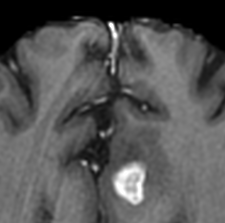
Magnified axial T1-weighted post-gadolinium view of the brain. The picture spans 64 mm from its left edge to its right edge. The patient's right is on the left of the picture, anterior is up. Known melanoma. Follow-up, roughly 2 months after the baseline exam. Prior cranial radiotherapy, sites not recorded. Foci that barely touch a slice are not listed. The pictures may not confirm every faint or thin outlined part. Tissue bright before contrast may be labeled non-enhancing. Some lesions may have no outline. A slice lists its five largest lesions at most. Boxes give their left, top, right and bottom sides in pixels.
- In the left frontal lobe there is a metastatic lesion, 13 × 10 mm. It has a part labeled non-enhancing. In the picture: box left=114, top=163, right=148, bottom=205.
- There is a metastatic lesion in the paramedian frontal region, measuring 2 mm. Its enhancement is faint at this level. Position: box left=129, top=77, right=135, bottom=82.